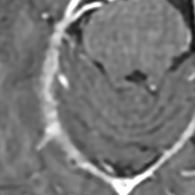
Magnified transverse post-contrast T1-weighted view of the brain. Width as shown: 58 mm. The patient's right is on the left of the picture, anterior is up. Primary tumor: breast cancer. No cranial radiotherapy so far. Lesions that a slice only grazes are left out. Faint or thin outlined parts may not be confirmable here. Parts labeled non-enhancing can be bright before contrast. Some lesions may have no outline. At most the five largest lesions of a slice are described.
There is a metastasis near the tentorium on the right, measuring 5 mm.